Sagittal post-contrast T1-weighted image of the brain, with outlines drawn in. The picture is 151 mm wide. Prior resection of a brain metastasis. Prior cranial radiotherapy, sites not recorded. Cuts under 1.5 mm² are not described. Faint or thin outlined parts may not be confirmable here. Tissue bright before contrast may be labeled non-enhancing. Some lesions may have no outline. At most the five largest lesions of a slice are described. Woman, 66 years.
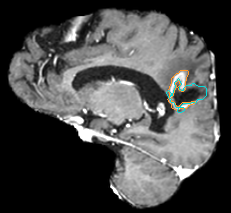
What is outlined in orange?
Enhancing tissue at the cavity margin, 26 mm long and up to 5 mm thick, lies in the right parietal lobe.
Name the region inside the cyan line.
Postoperative cavity in the right parieto-occipital region, 26 × 18 mm.